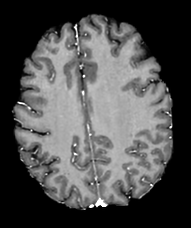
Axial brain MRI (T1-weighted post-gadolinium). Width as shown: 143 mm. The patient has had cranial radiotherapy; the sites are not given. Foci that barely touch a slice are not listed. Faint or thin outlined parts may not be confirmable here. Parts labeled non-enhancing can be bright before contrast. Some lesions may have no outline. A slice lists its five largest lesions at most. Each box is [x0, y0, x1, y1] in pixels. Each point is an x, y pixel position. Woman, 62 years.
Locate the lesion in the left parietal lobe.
Box [126, 167, 130, 170].
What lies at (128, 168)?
In the left parietal lobe there is an enhancing lesion, 3 mm.
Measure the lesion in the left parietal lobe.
About 3 mm.